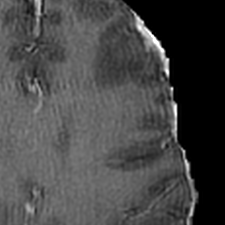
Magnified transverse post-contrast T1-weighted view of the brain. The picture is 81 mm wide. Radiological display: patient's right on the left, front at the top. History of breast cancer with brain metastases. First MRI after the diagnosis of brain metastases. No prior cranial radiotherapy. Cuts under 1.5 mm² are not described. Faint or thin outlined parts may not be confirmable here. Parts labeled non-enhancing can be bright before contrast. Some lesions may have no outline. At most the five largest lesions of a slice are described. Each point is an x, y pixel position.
There is a plaque-like enhancing deposit over the left frontal region, measuring 28 mm long and up to 4 mm thick. Location in the picture: (143, 31). There is a sheet-like enhancing lesion over the left frontal region, measuring 13 mm long and up to 2 mm thick. In the picture: (174, 126). Over the left cerebral hemisphere there is a thin, surface-based enhancing metastasis, 26 mm from end to end in two parts in the part shown. Location in the picture: parts at (190, 183) and (187, 220).